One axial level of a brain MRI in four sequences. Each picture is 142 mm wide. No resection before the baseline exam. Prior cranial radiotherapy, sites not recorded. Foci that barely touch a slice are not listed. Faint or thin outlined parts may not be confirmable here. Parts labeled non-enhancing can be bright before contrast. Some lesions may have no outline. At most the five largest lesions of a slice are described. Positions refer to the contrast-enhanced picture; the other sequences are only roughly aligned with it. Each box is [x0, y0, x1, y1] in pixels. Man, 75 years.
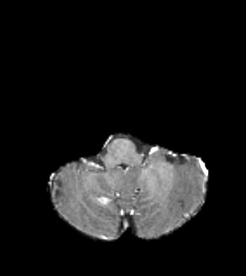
Contrast-enhanced T1-weighted image.
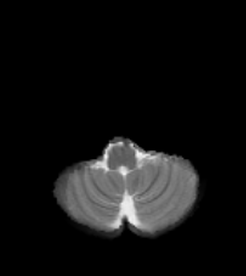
T2-weighted image.
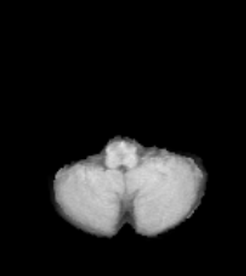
Pre-contrast T1-weighted image.
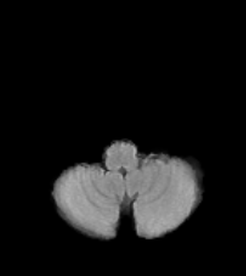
FLAIR image.
- In the right cerebellar hemisphere there is a metastasis, 9 × 7 mm. No surrounding edema is seen on this slice. Position: box [97, 195, 113, 207].